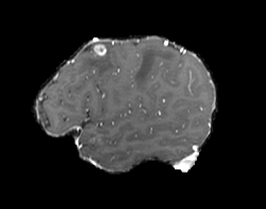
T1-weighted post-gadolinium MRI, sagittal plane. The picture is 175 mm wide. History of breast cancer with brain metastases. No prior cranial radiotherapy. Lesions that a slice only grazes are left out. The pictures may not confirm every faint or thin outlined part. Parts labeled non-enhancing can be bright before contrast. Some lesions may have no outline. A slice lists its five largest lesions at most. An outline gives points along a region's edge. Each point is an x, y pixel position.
- A metastasis, 10 × 8 mm, lies in the left frontal lobe. In the picture: outline 98,44 103,44 107,48 108,52 103,57 94,53 94,46.